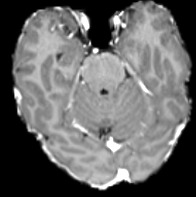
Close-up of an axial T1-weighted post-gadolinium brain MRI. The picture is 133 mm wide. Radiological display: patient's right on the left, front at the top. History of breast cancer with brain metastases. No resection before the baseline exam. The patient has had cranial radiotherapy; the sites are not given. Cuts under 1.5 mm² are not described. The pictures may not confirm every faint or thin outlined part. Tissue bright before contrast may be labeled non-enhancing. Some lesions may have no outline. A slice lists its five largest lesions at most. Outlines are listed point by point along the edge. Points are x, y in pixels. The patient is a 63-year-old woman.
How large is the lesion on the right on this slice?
About 79 mm long and up to 5 mm thick.
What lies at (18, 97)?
A sheet-like enhancing lesion, 79 mm long and up to 5 mm thick, lies on the right.